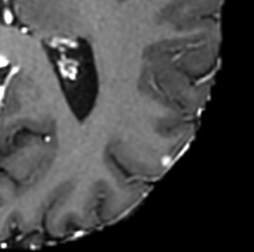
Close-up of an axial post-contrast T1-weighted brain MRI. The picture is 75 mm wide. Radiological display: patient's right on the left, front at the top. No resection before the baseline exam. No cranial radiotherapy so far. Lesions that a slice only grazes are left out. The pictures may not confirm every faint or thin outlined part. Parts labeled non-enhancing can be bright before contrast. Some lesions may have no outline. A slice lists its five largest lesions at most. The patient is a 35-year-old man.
Findings: In the left cerebral hemisphere there is an enhancing lesion, 3 mm.
Impression: Metastasis in the left cerebral hemisphere.